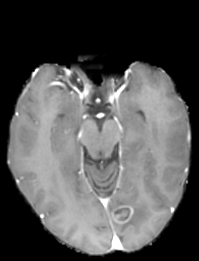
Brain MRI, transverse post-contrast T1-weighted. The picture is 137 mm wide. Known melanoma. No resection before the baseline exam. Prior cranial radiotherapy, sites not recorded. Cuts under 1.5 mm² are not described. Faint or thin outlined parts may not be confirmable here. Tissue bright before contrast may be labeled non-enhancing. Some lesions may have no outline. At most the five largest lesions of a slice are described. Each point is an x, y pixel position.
A metastatic lesion, 16 × 14 mm, lies near the tentorium on the left. Position: (122, 214).